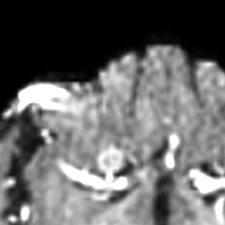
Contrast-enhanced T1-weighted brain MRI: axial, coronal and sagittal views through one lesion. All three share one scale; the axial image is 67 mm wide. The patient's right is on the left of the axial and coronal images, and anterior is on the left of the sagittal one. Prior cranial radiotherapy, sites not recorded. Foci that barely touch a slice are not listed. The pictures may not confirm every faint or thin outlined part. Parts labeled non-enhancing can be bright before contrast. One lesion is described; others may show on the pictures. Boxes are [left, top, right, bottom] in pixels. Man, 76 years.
Axial: 10 × 8 mm, box [96, 143, 122, 174].
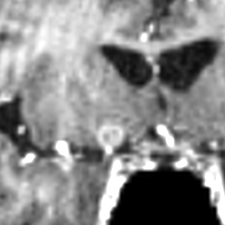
Coronal: 9 × 8 mm, box [96, 127, 122, 150].
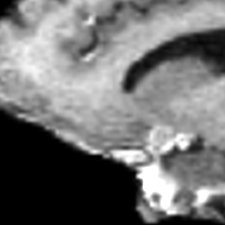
Sagittal: 10 × 9 mm, box [144, 127, 174, 150].
There is an enhancing nodule in the right cerebral hemisphere. It measures 10 × 8 mm in the axial plane and 7 mm in total height, with a volume of 0.28 mL. The non-enhancing core makes up 7% of its volume.